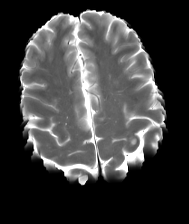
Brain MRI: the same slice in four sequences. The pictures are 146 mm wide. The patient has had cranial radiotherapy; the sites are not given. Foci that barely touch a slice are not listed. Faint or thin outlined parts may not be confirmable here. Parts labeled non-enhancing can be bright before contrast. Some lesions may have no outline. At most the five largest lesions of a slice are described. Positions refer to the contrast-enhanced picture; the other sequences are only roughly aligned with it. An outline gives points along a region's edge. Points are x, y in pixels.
T2-weighted image.
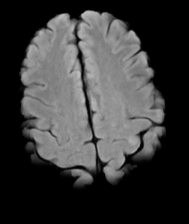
T2 FLAIR image.
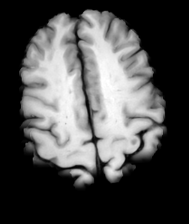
Unenhanced T1-weighted image.
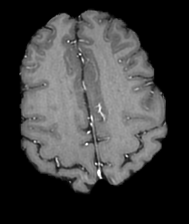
Contrast-enhanced T1-weighted image.
{"cavity": "in the left frontoparietal region, 5 × 4 mm; outline 134,139 136,139 137,141 136,144 133,145 131,144 131,142 132,140"}